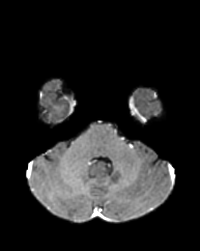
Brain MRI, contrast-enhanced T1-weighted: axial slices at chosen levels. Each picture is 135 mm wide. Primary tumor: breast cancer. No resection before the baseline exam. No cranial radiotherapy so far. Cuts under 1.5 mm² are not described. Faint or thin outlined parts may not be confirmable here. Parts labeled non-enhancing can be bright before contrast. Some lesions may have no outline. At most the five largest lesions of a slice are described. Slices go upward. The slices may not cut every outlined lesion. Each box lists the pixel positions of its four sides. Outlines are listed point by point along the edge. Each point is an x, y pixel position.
Slice 1: No metastasis is outlined at this level.
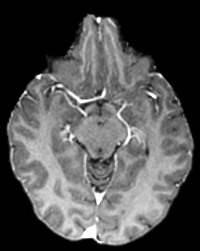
Slice 2: No metastasis is outlined at this level.
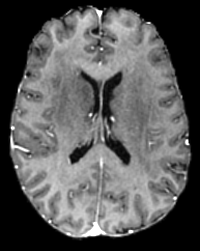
Slice 3: No lesion marked on this slice.
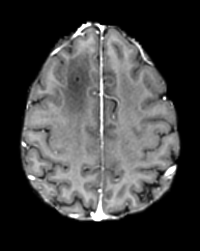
Slice 4: No metastasis is outlined at this level.
{"metastases": "none outlined"}